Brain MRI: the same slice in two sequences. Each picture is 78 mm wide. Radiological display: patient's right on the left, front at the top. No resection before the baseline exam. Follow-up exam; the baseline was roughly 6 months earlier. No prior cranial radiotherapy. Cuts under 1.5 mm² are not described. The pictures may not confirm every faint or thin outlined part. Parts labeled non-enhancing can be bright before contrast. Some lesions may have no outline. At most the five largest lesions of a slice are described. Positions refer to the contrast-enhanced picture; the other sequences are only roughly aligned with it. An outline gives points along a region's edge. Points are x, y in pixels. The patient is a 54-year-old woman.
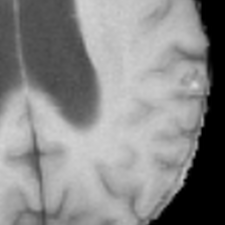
Pre-contrast T1-weighted image.
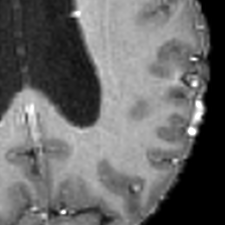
Contrast-enhanced T1-weighted image.
- A metastasis, 5 × 3 mm, lies in the left parietal lobe. In the picture: outline (192, 74) (198, 76) (198, 86) (195, 89) (190, 88) (193, 79).